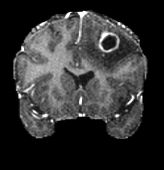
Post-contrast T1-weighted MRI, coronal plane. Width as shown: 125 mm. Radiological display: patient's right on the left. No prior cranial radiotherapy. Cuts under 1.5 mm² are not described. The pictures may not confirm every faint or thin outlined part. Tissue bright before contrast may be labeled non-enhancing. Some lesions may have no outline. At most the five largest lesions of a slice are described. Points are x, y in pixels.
A ring-enhancing lesion in the left frontal lobe measures 20 × 16 mm in two parts. A rim of enhancement surrounds a non-enhancing core. Position: parts at (108, 42) and (103, 54).